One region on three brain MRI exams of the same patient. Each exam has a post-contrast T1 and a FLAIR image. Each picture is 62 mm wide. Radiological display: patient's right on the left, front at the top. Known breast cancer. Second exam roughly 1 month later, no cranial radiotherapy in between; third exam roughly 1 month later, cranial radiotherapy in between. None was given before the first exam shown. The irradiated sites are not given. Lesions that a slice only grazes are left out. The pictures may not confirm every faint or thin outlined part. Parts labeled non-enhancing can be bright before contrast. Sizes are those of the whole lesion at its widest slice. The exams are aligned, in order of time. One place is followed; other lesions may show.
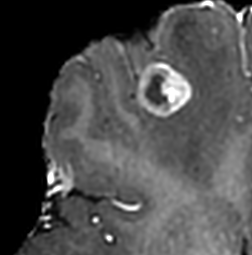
First exam: 16 × 13 mm, 1.5 mL.
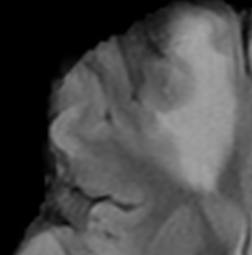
First exam, FLAIR: edema 44 × 22 mm at this level, 28 mL in all.
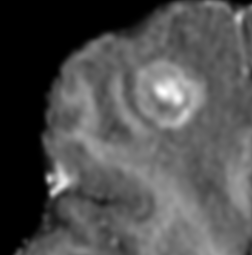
Second exam: 20 × 17 mm, 2.9 mL.
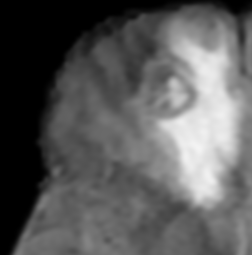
Second exam, FLAIR: edema 47 × 31 mm at this level, 41 mL in all.
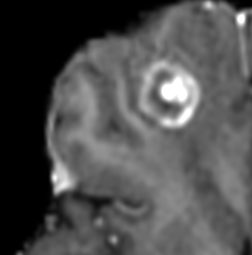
Third exam: 19 × 16 mm, 2.6 mL.
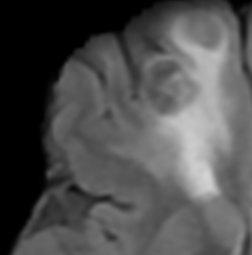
Third exam, FLAIR: edema 45 × 25 mm at this level, 31 mL in all.
Findings: The images follow a metastasis in the right frontal lobe. On the second exam, it increased from 16 to 20 mm (volume 1.5 to 2.9 mL). On the third exam, it measures about the same, 19 mm.
Impression: Larger lesion in the right frontal lobe.